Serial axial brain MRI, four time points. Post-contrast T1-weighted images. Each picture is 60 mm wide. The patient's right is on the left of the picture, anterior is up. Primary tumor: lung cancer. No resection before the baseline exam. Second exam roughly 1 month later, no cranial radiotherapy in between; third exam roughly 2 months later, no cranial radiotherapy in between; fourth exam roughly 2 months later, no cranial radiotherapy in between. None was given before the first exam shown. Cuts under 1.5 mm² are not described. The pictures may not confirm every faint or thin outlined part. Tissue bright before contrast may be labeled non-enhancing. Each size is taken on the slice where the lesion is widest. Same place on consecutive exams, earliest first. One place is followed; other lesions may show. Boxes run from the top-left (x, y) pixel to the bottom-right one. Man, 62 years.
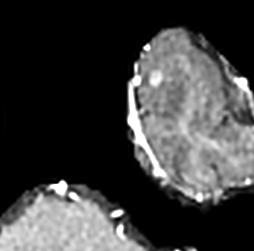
First exam: 5 mm, 0.05 mL, box (149, 69) to (164, 88).
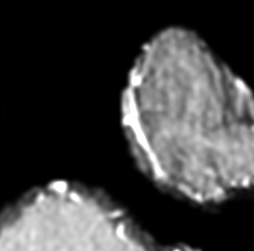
Second exam: no lesion outlined at this place.
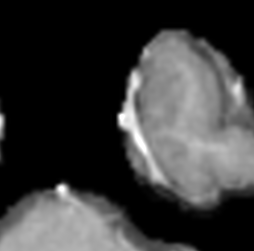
Third exam: no lesion outlined at this place.
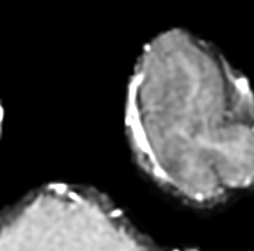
Fourth exam: no lesion outlined at this place.
{"lesion": "lesion in the left temporal lobe", "second exam": "is no longer outlined (previously 5 mm)", "third exam": "still has no outline", "fourth exam": "still has no outline"}